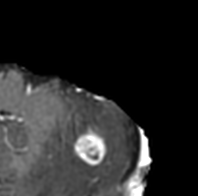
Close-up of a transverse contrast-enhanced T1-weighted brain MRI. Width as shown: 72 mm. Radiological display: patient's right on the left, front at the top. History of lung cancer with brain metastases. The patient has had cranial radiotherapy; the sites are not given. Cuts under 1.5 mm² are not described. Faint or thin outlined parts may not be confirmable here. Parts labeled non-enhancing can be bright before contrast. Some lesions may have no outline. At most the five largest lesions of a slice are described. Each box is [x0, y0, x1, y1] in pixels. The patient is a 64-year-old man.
{"lesion 1": "enhancing lesion in the left posterior fossa, 14 × 12 mm, small non-enhancing parts; box [75, 129, 108, 166]"}